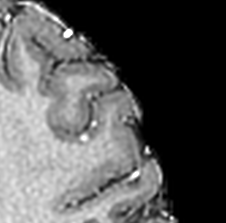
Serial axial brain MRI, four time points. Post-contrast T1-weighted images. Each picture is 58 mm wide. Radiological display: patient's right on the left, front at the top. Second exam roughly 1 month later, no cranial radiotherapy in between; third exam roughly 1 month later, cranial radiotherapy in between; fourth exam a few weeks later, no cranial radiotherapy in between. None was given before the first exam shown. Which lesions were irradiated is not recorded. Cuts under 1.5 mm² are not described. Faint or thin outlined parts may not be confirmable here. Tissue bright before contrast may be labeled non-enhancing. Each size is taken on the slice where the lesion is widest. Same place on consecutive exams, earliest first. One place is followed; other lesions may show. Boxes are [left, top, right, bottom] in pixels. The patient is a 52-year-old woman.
First exam: 3 mm, 0.01 mL, box [78, 132, 89, 143].
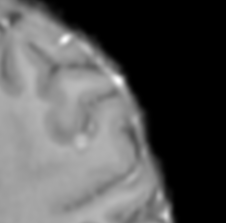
Second exam: 5 mm, 0.05 mL, faint, box [72, 132, 89, 149].
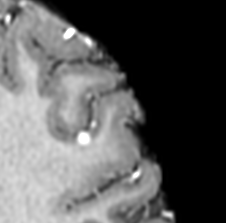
Third exam: 5 mm, 0.04 mL, box [78, 129, 92, 146].
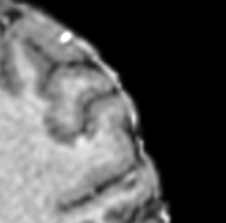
Fourth exam: 4 mm, 0.02 mL, faint, box [75, 135, 86, 148].
Findings: Target: a lesion in the left frontal lobe. On the second exam, it measures 5 mm, previously 3 mm (volume 0.01 to 0.05 mL). On the third exam, it measures 5 mm against 5 mm before (volume 0.05 to 0.04 mL). On the fourth exam, it measures 4 mm, previously 5 mm (volume 0.04 to 0.02 mL).